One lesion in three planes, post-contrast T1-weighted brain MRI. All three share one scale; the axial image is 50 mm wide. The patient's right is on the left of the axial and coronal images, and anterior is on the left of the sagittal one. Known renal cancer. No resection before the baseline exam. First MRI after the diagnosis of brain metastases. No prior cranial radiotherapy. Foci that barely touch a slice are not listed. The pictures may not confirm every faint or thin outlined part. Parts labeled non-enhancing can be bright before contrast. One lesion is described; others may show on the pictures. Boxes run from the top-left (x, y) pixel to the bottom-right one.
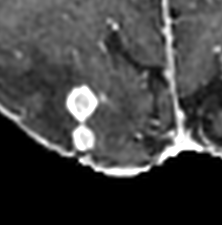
Axial: 16 × 9 mm, box (67, 82) to (102, 150).
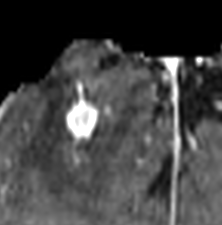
Coronal: 10 × 8 mm, box (67, 99) to (98, 141).
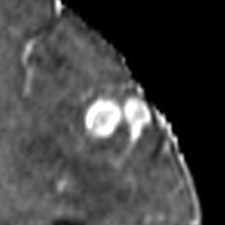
Sagittal: 16 × 12 mm, box (82, 97) to (150, 141).
The images show an enhancing lesion in the right parieto-occipital region. It measures 16 × 9 mm in the axial plane and 10 mm in total height, with a volume of 0.53 mL.